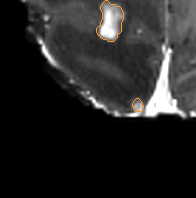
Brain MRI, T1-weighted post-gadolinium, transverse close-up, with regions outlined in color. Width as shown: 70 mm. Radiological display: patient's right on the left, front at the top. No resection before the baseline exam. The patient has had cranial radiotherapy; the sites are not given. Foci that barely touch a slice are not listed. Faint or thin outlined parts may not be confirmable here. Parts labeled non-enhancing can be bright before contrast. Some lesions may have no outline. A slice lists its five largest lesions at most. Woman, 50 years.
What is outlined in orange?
An enhancing lesion in the right frontoparietal region measures 15 × 10 mm. In the right parieto-occipital region there is a metastasis, 5 mm.